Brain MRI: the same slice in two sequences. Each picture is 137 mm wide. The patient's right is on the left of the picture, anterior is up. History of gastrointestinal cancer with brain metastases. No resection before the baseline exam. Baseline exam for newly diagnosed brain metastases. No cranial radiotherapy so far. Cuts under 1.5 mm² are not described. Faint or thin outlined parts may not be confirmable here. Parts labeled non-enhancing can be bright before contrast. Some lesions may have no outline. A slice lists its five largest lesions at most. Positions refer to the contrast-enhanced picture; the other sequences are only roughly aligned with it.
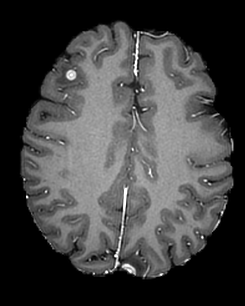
Post-contrast T1-weighted image.
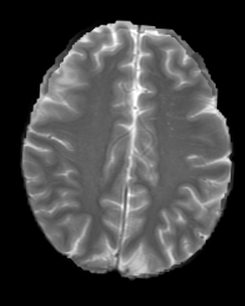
T2-weighted image.
Findings: This slice shows two metastases. A metastasis, 7 × 7 mm, lies in the right frontal lobe. T2/FLAIR-bright signal around it, in keeping with edema, spans 16 × 14 mm. An enhancing lesion in the paramedian parieto-occipital region measures 9 × 5 mm. Bright T2/FLAIR signal (edema) of 15 × 9 mm surrounds it.
Impression: Multiple brain metastases.